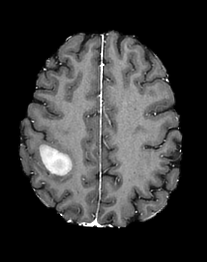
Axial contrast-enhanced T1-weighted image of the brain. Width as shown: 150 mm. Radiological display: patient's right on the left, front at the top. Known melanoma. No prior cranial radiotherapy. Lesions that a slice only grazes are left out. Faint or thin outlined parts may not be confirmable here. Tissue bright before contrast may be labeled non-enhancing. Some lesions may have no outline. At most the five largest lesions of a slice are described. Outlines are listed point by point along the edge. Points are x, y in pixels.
There is a metastasis in the right frontoparietal region, measuring 30 × 18 mm. It has a part labeled non-enhancing. Location in the picture: outline 42,144 67,154 74,163 73,171 62,178 54,176 43,166 40,154.